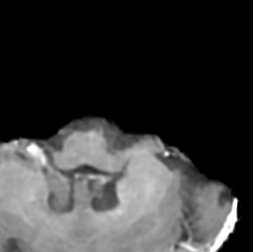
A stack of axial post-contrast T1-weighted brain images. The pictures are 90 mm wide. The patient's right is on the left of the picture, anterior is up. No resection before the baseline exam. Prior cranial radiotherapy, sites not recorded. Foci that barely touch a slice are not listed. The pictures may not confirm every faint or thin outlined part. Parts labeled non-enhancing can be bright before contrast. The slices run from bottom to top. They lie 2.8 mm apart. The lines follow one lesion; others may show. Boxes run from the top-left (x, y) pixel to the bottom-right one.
Slice 1: the lesion has no outline here.
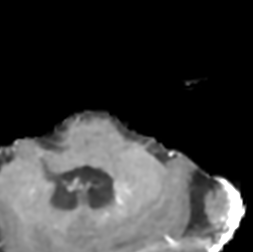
Slice 2: 7 × 4 mm, box (117, 185) to (128, 204).
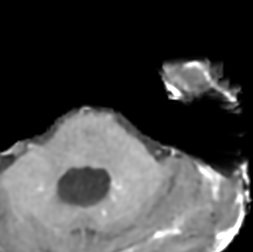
Slice 3: 6 × 4 mm in two parts, faint, parts at box (111, 182) to (121, 190) and box (111, 194) to (115, 199).
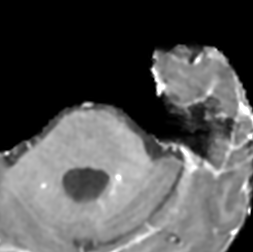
Slice 4: 8 × 3 mm, box (111, 174) to (121, 195).
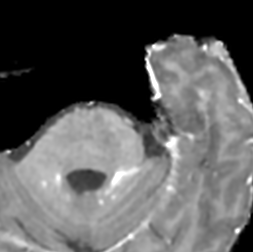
Slice 5: 14 × 6 mm in two parts, parts at box (111, 166) to (138, 189) and box (111, 194) to (117, 200).
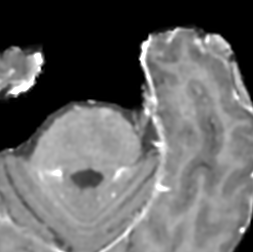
Slice 6: 7 × 4 mm, box (113, 166) to (129, 180).
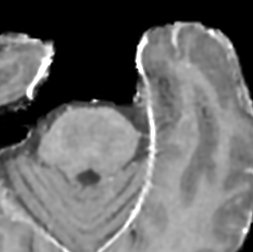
Slice 7: the lesion has no outline here.
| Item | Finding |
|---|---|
| Lesion | enhancing metastasis in the left posterior fossa |
| Size | 14 × 6 mm axial, 15 mm high, 0.24 mL |